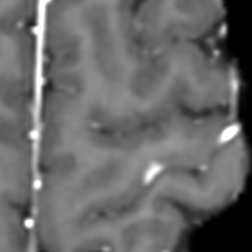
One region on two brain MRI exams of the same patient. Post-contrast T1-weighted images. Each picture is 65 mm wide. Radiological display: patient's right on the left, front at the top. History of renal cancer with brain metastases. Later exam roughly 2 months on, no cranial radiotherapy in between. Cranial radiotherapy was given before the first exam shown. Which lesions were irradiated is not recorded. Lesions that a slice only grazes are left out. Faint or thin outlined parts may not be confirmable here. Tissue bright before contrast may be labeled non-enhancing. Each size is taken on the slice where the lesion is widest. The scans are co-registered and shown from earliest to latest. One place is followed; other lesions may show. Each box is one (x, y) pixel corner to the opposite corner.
First exam: 9 × 5 mm, 0.16 mL, box (142, 158) to (169, 186).
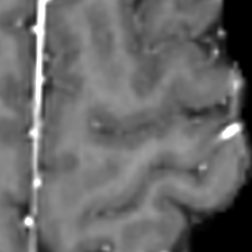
Second exam: no lesion outlined at this place.
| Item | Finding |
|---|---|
| Lesion | lesion in the left frontoparietal region |
| Second exam | is not outlined any more (9 mm before) |